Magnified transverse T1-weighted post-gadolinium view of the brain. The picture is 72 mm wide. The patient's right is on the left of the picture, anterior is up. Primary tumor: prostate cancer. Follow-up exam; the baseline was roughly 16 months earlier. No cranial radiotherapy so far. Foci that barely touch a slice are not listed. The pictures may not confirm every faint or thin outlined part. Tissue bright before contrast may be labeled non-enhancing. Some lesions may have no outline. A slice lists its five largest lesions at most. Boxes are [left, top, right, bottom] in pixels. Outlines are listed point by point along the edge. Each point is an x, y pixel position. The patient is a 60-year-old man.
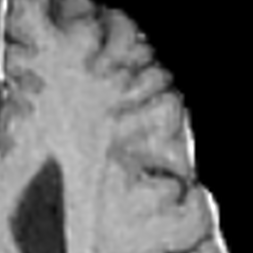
A plaque-like enhancing deposit over the left frontal region measures 12 mm long and up to 3 mm thick. Location in the picture: box [184, 117, 195, 160]. A sheet-like enhancing lesion, 18 mm long and up to 3 mm thick in the part shown, lies over the left frontoparietal region. Position: outline 205,192 211,192 219,203 219,228 222,237 227,241 229,252 221,252 219,242 214,238 214,219 209,204 204,200.